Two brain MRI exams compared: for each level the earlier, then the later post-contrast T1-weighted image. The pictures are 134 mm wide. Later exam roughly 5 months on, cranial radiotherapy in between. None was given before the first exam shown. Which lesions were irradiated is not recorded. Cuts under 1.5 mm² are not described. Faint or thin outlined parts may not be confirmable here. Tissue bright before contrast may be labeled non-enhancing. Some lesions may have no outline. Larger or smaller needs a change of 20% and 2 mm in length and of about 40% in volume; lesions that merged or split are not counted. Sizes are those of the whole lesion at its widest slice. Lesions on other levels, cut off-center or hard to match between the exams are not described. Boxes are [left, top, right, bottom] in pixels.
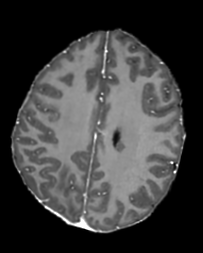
Level 1, earlier: no lesion outlined.
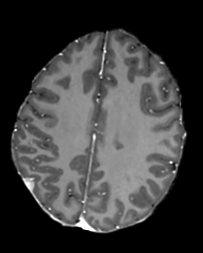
Level 1, later: the lesion in the right parieto-occipital region is new, measuring 10 mm, box [23, 178, 34, 192].
Findings: Among the lesions described: one new.
Impression: New lesion in the right parieto-occipital region.